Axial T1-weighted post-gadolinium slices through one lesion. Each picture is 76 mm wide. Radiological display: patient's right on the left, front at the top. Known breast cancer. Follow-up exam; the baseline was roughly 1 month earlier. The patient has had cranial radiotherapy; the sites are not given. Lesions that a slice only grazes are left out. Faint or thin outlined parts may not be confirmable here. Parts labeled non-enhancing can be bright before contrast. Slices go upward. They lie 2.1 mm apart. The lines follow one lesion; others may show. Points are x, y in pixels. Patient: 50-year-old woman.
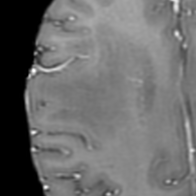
Slice 1: the lesion has no outline here.
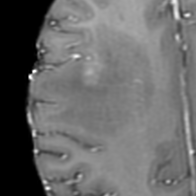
Slice 2: 13 × 10 mm, faint, (90, 70).
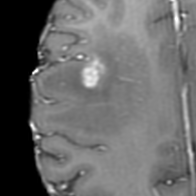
Slice 3: 14 × 11 mm, (91, 75).
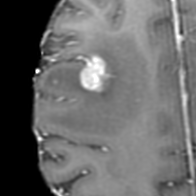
Slice 4: 16 × 12 mm, (92, 77).
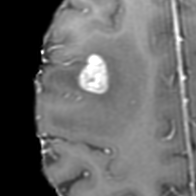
Slice 5: 17 × 13 mm, (94, 78).
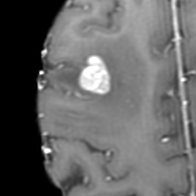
Slice 6: 17 × 14 mm, (94, 78).
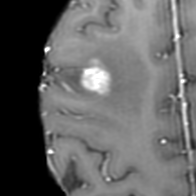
Slice 7: 16 × 14 mm, (95, 78).
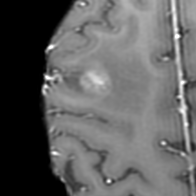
Slice 8: 14 × 12 mm, faint, (96, 79).
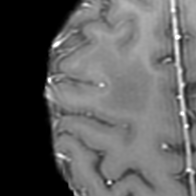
Slice 9: the lesion has no outline here.
- The images show an enhancing metastasis in the right frontal lobe.
- Overall size: 17 × 14 mm axially, 15 mm craniocaudally; volume 1.8 mL.